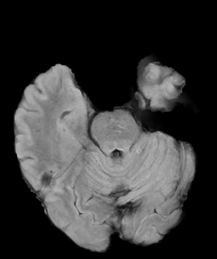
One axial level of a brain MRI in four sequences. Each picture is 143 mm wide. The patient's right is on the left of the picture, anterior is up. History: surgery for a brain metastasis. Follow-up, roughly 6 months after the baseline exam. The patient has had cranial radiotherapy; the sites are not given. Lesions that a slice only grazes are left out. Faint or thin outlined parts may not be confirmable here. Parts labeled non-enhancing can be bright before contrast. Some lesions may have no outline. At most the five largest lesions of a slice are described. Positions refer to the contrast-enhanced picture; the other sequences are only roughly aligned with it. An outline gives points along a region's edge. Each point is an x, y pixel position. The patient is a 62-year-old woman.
FLAIR image.
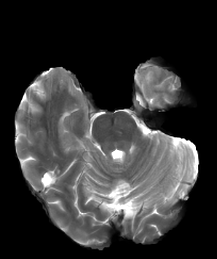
T2-weighted image.
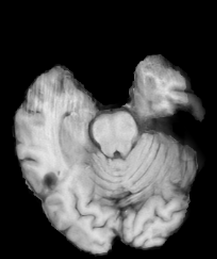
Pre-contrast T1-weighted image.
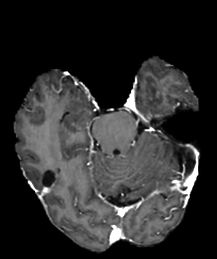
Contrast-enhanced T1-weighted image.
A resection cavity of 13 × 9 mm lies in the right temporal lobe. T2/FLAIR-bright signal of 9 × 6 mm, edema or treatment change, borders it. Position: outline (48, 168) (55, 173) (55, 181) (47, 189) (41, 182). Enhancement along the surgical cavity, 12 × 7 mm, lies in the right temporal lobe. It touches the same patch of bright signal. Location in the picture: outline (52, 183) (55, 183) (55, 186) (52, 189) (50, 194) (42, 196) (41, 190) (43, 186) (49, 187).